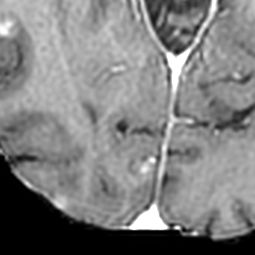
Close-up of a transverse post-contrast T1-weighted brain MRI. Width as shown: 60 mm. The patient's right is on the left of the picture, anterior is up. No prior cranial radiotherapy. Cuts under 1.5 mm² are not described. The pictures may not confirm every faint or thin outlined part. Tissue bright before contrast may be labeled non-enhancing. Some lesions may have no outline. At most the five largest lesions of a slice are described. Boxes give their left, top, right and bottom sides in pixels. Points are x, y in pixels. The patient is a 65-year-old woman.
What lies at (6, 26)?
In the right temporal lobe there is an enhancing metastasis, 5 mm in the part shown.
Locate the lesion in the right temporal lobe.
Box left=0, top=19, right=14, bottom=35.